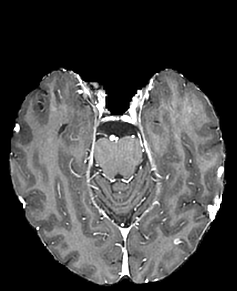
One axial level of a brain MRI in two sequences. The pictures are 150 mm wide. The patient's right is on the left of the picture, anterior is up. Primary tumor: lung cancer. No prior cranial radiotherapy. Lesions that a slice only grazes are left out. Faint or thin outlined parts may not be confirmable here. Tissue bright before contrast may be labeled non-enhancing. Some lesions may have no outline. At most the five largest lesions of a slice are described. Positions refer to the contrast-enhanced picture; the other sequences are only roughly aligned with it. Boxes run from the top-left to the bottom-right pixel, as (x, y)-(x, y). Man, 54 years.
Contrast-enhanced T1-weighted image.
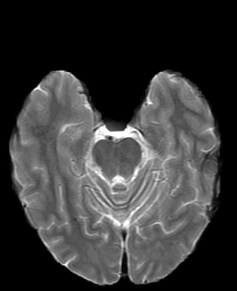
T2-weighted image.
An enhancing lesion, 6 × 5 mm, lies in the left temporo-occipital region. Location in the picture: box (174, 237)-(180, 245).